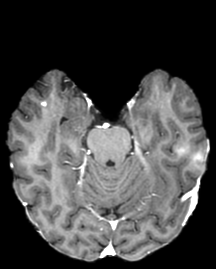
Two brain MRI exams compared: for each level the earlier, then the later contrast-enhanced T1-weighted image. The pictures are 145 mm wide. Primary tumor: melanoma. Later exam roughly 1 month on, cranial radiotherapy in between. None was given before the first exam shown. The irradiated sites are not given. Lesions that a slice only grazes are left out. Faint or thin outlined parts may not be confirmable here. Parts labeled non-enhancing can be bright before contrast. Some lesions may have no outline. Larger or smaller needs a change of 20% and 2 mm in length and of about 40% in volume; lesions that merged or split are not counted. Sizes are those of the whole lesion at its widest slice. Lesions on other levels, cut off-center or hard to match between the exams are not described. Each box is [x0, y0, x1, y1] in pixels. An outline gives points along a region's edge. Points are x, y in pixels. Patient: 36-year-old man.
Level 1, earlier: lesion in the right temporal lobe, 5 mm, outline 45,101 48,104 48,107 46,108 42,107 42,102; lesion in the left temporal lobe, 4 mm, faint, box [150, 104, 153, 107]; lesion near the midline, 3 mm, box [101, 228, 104, 232].
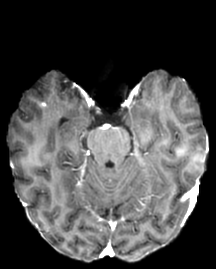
Level 1, later: the lesion in the right temporal lobe measures about the same, 5 mm, outline 41,102 45,102 47,104 46,109 42,107 40,107 40,103; the lesion in the left temporal lobe measures 4 mm against 4 mm before (volume 0.03 to 0.03 mL), box [148, 103, 152, 107]; the lesion near the midline measures 2 mm against 3 mm before (volume 0.01 to 0.004 mL), box [100, 229, 102, 231].
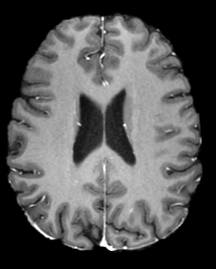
Level 2, earlier: lesion in the right parietal lobe, 6 mm, box [75, 179, 80, 183].
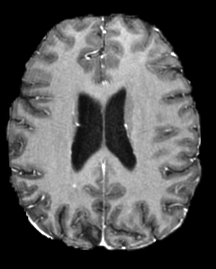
Level 2, later: the lesion in the right parietal lobe has a volume of 0.16 mL, previously 0.15 mL, box [72, 184, 76, 188].
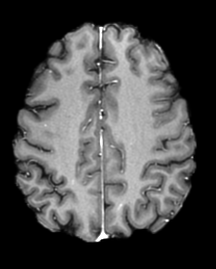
Level 3, earlier: lesion in the left parietal lobe, 5 mm, outline 121,204 123,204 123,206 121,208 121,210 118,210 119,205.
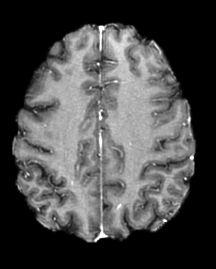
Level 3, later: the lesion in the left parietal lobe increased from 5 to 7 mm (volume 0.03 to 0.07 mL), outline 119,203 122,203 122,206 119,208 119,210 117,211 117,208 118,207.
Among the lesions described: one larger and one stable.